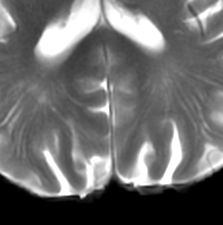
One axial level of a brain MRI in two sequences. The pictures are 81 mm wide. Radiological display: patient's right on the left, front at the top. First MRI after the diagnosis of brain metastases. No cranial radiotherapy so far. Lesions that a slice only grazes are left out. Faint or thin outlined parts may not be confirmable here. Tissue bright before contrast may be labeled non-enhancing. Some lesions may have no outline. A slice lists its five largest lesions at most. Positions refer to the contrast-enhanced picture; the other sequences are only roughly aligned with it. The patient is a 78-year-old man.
T2-weighted image.
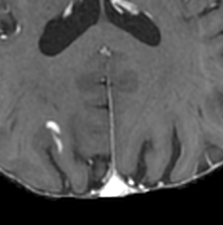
T1-weighted post-gadolinium image.
In the right parieto-occipital region there is an enhancing metastasis, 13 × 5 mm.